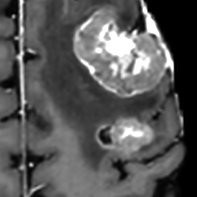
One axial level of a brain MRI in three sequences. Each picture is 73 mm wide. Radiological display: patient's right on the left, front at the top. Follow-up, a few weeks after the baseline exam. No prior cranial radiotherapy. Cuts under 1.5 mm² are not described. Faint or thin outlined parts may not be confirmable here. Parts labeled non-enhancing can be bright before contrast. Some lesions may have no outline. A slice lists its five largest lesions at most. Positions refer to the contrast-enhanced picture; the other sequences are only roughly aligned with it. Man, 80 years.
Contrast-enhanced T1-weighted image.
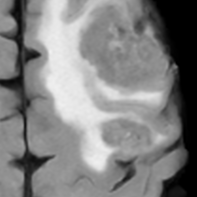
FLAIR image.
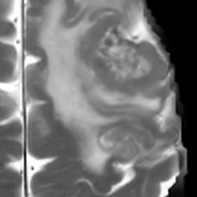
T2-weighted image.
Findings: In the left frontal lobe there is a metastasis, 40 × 37 mm in the part shown. It is partly non-enhancing. Surrounding edema measures 69 × 54 mm on this slice. In the left frontoparietal region there is an enhancing metastasis, 22 × 15 mm. A small part of it does not enhance. It shares the same area of edema.
Impression: Multiple brain metastases.